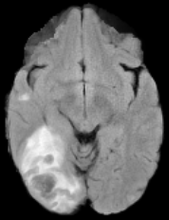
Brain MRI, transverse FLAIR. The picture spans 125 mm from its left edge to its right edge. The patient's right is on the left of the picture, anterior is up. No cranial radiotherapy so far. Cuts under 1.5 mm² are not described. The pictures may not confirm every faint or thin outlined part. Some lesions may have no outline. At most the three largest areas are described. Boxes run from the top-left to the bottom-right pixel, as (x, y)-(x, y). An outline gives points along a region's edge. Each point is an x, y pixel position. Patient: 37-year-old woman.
Bright signal of 66 × 42 mm, in keeping with edema, joins two lesions; the largest, 27 × 25 mm, lies in the right cerebral hemisphere. Extent of the bright signal: outline (42, 126) (51, 128) (55, 134) (58, 134) (64, 140) (65, 160) (62, 170) (67, 175) (74, 175) (82, 184) (80, 192) (71, 196) (74, 199) (77, 198) (76, 206) (65, 212) (56, 212) (49, 204) (46, 204) (51, 202) (57, 196) (57, 187) (62, 181) (62, 177) (57, 172) (46, 168) (37, 174) (31, 175) (29, 184) (26, 177) (20, 171) (20, 158) (27, 137), except outline (45, 153) (54, 153) (57, 159) (51, 167) (42, 162). Edema of 7 × 5 mm is seen at this level, with no outlined lesion in it. Extent of the bright signal: box (20, 95)-(29, 102). A lesion of 3 mm in the left occipital lobe has surrounding bright signal, in keeping with edema, over 5 × 3 mm. Extent of the bright signal: box (127, 196)-(134, 200).